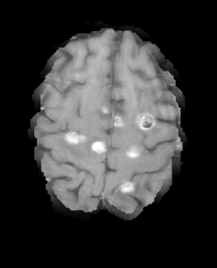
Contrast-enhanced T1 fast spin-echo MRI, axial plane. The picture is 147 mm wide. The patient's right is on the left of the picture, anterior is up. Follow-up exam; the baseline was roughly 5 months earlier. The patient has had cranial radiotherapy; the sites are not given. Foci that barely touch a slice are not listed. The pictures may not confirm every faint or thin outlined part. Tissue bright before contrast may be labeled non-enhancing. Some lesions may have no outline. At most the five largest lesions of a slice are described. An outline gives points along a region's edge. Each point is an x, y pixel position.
{"lesion 1": "enhancing lesion in the right frontal lobe, 14 × 9 mm; outline 70,131 76,135 83,135 85,138 84,141 75,145 67,143 64,140 64,134", "lesion 2": "enhancing metastasis in the right frontal lobe, 10 × 9 mm, small non-enhancing parts; outline 94,141 104,142 106,149 104,153 99,154 91,149 91,145", "lesion 3": "enhancing metastasis in the left frontoparietal region, 6 × 6 mm; outline 126,183 132,184 132,190 124,190", "lesion 4": "metastasis in the left frontal lobe, 8 × 4 mm; outline 130,152 135,152 137,153 139,155 139,157 137,158 131,158 128,156 128,154 129,154", "lesion 5": "faint lesion in the left frontal lobe, 13 × 12 mm; outline 142,113 150,114 154,120 152,128 148,130 140,130 135,125 137,117"}